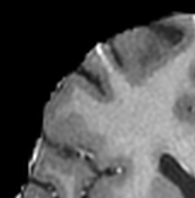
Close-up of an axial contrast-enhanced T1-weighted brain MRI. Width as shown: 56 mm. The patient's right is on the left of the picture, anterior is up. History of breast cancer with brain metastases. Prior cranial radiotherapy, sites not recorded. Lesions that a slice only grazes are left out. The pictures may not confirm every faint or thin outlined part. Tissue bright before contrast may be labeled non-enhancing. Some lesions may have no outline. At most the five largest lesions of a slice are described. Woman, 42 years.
An enhancing metastasis, 6 × 2 mm, lies in the right frontal lobe. There is an enhancing nodule in the right frontal lobe, measuring 4 mm in the part shown.